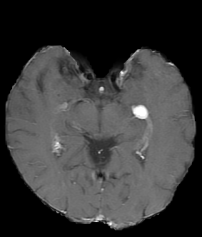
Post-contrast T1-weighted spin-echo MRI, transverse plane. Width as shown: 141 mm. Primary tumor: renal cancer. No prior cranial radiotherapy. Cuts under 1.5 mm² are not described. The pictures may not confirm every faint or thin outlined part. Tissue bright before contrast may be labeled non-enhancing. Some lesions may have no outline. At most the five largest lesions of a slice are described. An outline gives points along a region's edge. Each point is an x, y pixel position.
In the left cerebral hemisphere there is a metastasis, 13 × 10 mm. In the picture: outline (139, 104) (143, 104) (148, 108) (149, 114) (147, 118) (137, 118) (133, 114) (132, 106).